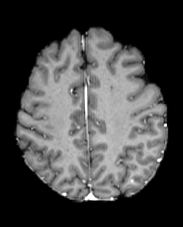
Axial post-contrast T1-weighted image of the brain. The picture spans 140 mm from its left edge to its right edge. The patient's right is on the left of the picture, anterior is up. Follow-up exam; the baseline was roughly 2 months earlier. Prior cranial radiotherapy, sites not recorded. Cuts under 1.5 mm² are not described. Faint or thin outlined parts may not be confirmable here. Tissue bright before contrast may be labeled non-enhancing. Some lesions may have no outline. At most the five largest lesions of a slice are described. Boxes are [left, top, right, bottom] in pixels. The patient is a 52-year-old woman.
There is an enhancing nodule in the left parieto-occipital region, measuring 3 mm. In the picture: box [130, 179, 134, 183].